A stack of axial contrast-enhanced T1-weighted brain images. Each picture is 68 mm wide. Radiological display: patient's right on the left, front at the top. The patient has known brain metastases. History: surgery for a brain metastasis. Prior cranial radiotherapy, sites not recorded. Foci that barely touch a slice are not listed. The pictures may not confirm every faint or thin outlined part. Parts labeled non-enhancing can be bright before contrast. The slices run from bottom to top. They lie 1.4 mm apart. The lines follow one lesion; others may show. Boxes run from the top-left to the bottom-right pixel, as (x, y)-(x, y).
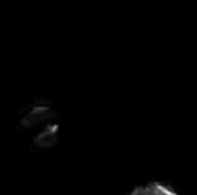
Slice 1: the lesion has no outline here.
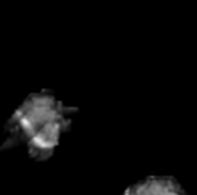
Slice 2: 4 mm, faint, box (48, 120)-(56, 129).
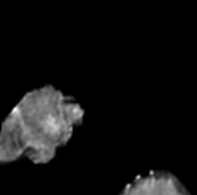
Slice 3: 15 × 8 mm in two parts, parts at box (42, 115)-(63, 133) and box (72, 103)-(83, 119).
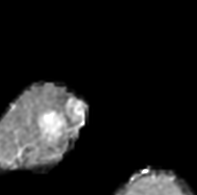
Slice 4: 19 × 10 mm in two parts, parts at box (40, 113)-(65, 140) and box (64, 97)-(87, 123).
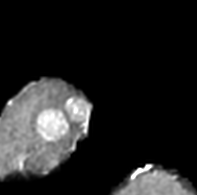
Slice 5: 21 × 12 mm, box (36, 95)-(89, 142).
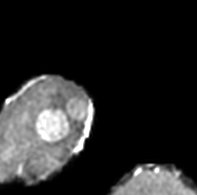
Slice 6: 20 × 12 mm in two parts, parts at box (36, 109)-(69, 142) and box (66, 97)-(89, 121).
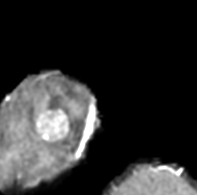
Slice 7: 20 × 13 mm, box (36, 99)-(87, 142).
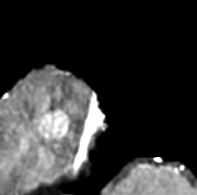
Slice 8: 12 × 10 mm, box (38, 109)-(69, 140).
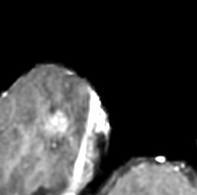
Slice 9: 10 × 10 mm, box (40, 109)-(69, 137).
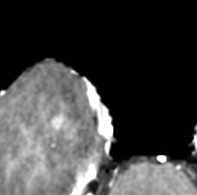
Slice 10: 6 × 5 mm, box (50, 114)-(65, 131).
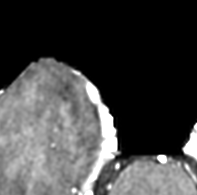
Slice 11: the lesion has no outline here.
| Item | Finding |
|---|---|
| Lesion | metastasis in the right temporal lobe |
| Size | 21 × 12 mm axial, 13 mm high, 1.1 mL |